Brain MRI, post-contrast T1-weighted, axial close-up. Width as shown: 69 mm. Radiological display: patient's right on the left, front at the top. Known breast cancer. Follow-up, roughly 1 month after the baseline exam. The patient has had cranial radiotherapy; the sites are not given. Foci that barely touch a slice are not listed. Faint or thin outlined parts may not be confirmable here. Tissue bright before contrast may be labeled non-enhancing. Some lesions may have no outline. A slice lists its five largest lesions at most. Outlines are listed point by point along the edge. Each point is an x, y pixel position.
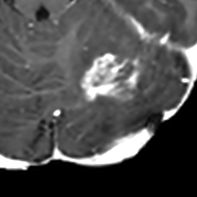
There is a surgical cavity near the tentorium on the left, 8 × 5 mm on this slice. Position: outline 126,63 134,64 136,69 126,82 117,82 116,76 120,74 118,70. Enhancement along the surgical cavity near the tentorium on the left measures 24 × 19 mm in two parts. Location in the picture: parts at outline 109,52 115,55 119,63 122,63 126,58 130,60 119,70 120,74 116,77 116,80 120,83 119,86 128,91 132,98 123,100 112,96 99,96 87,102 81,89 82,75 91,66 95,57 and outline 134,57 140,59 142,67 139,74 138,87 135,90 129,90 126,82 135,68 131,61.